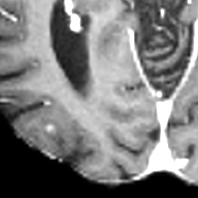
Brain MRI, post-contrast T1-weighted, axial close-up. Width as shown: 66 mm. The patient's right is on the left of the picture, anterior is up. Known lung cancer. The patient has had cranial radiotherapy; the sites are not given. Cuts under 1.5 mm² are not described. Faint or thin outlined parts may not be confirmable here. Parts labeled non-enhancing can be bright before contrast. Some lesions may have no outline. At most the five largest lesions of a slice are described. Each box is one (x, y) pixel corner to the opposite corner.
{"lesion 1": "enhancing metastasis in the right parieto-occipital region, 4 mm; box (44, 123) to (56, 132)"}